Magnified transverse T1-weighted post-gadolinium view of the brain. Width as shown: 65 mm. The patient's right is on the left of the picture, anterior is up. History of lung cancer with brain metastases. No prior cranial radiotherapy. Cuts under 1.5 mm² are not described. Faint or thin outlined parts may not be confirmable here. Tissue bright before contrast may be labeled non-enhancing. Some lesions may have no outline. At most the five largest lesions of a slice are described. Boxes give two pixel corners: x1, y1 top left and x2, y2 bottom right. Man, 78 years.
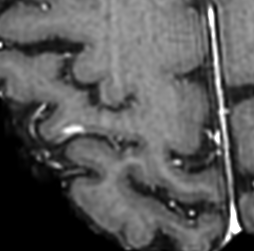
An enhancing metastasis in the right parietal lobe measures 6 × 4 mm. In the picture: box x1=62 y1=122 x2=86 y2=136.